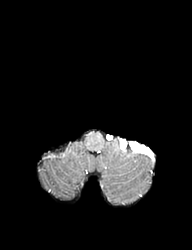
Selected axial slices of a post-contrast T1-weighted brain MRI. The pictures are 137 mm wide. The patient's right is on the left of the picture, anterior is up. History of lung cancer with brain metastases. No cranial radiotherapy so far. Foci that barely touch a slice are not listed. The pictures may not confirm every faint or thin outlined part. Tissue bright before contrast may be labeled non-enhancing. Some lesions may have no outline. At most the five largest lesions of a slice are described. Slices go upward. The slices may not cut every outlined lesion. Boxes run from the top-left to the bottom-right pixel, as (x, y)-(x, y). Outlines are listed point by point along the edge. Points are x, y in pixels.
Slice 1: Poorly enhancing lesion in the right cerebellar hemisphere, 2 mm, box (47, 165)-(49, 167).
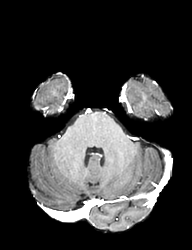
Slice 2: Enhancing lesion in the right cerebellar hemisphere, 6 × 3 mm, outline (30, 189) (34, 189) (36, 191) (36, 196) (31, 193) (31, 191).
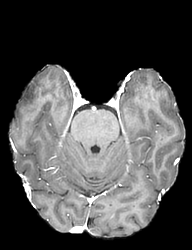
Slice 3: No lesion marked on this slice.
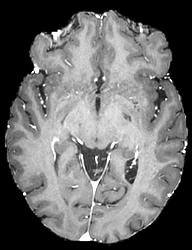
Slice 4: Lesion in the right temporal lobe, 2 mm, box (36, 172)-(39, 175).
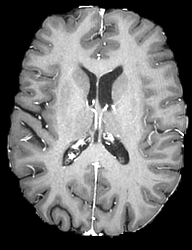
Slice 5: No lesion marked on this slice.
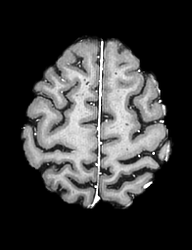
Slice 6: No metastasis is outlined at this level.
{"metastases": "3, total 0.03 mL", "largest by volume": "6 × 3 mm in the right cerebellar hemisphere", "compartments": "1 supratentorial, 2 infratentorial"}